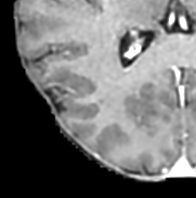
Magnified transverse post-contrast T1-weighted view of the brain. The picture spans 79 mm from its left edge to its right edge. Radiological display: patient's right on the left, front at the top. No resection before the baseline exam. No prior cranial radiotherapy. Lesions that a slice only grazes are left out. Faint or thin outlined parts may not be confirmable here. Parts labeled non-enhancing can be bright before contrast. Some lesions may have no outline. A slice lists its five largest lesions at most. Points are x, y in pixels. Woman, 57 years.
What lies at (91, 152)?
There is a thin, surface-based enhancing metastasis over the right parieto-occipital region, measuring 33 mm from end to end in two parts.